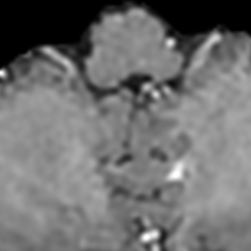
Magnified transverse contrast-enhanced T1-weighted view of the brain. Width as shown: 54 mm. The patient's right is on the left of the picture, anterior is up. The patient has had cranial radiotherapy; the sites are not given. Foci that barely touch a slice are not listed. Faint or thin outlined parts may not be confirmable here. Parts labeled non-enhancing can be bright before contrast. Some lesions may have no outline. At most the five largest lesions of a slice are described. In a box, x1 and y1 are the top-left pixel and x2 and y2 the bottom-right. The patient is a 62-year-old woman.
{"lesion 1": "faint lesion in the right cerebellar hemisphere, 3 mm; box x1=64 y1=223 x2=77 y2=237", "lesion 2": "metastatic lesion in the left medial cerebellum, 4 mm; box x1=168 y1=165 x2=184 y2=181"}